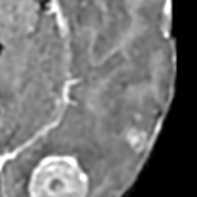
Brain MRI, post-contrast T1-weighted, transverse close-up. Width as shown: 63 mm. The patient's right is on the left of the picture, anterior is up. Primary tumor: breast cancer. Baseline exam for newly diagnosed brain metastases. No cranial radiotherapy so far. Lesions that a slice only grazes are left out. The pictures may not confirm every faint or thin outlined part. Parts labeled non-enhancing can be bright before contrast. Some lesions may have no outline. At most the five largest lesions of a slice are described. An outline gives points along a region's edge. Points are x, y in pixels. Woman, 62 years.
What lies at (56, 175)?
An enhancing mass near the tentorium on the left measures 20 × 16 mm in the part shown.
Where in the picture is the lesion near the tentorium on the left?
Outline 46,155 76,158 89,179 87,196 28,196 32,169.